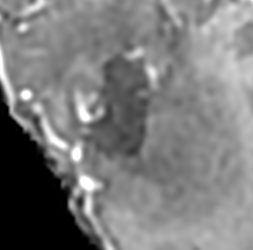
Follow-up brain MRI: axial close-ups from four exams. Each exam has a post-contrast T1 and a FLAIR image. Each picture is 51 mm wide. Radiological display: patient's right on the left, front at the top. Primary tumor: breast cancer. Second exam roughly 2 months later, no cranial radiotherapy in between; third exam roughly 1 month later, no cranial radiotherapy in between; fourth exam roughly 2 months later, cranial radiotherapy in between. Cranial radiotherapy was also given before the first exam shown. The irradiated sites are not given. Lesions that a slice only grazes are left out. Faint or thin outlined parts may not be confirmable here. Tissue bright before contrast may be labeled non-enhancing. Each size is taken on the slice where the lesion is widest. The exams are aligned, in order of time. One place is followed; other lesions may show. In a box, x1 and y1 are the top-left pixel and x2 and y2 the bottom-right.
First exam: 4 mm, 0.02 mL, box x1=128 y1=47 x2=144 y2=58.
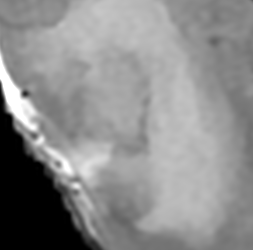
First exam, FLAIR: edema 56 × 32 mm at this level.
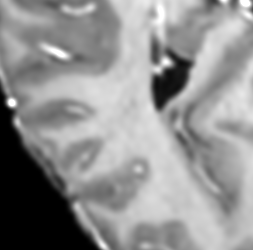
Second exam: no lesion outlined at this place.
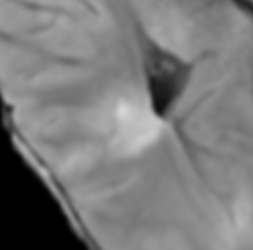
Second exam, FLAIR image.
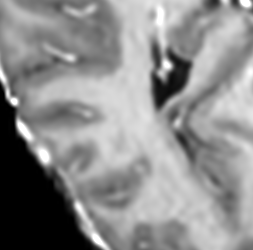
Third exam: no lesion outlined at this place.
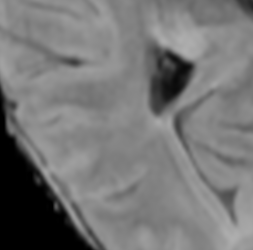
Third exam, FLAIR image.
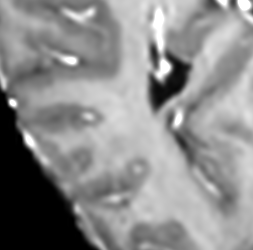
Fourth exam: no lesion outlined at this place.
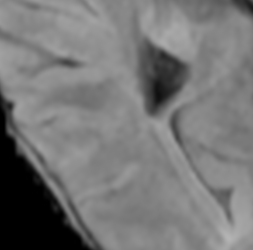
Fourth exam, FLAIR image.
The images follow enhancing tissue at the cavity margin in the right temporal lobe. On the second exam, it has no outline now; it measured 4 mm. On the third exam, it still has no outline. On the fourth exam, it still has no outline.